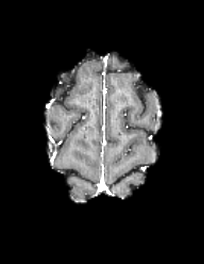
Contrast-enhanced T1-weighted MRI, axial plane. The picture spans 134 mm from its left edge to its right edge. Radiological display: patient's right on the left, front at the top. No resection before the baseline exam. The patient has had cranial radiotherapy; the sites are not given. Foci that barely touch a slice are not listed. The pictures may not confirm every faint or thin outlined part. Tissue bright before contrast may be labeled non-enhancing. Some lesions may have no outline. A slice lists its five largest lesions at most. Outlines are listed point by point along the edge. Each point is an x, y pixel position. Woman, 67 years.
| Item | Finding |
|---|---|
| Lesion 1 | faint lesion in the right frontal lobe, 5 × 4 mm; outline 85,125 85,130 86,131 88,130 88,132 82,131 82,127 |